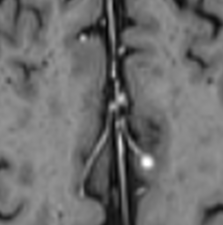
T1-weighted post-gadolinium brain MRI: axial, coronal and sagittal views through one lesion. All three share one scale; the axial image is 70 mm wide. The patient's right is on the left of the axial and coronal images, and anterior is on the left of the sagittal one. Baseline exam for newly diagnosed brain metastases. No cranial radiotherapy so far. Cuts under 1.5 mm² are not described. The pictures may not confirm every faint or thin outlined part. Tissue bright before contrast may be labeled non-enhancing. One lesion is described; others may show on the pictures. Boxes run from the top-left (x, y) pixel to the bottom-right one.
Axial: 5 × 5 mm, box (141, 153) to (157, 168).
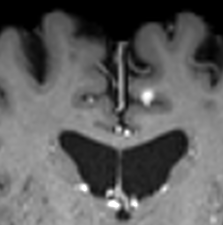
Coronal: 6 × 5 mm, box (141, 88) to (157, 102).
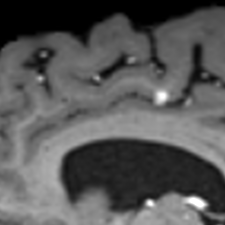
Sagittal: 6 × 5 mm, box (152, 88) to (168, 102).
- There is a metastasis in the left frontal lobe.
- It measures 5 × 5 mm in the axial plane and 4 mm in total height, with a volume of 0.07 mL.